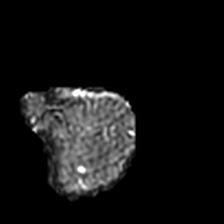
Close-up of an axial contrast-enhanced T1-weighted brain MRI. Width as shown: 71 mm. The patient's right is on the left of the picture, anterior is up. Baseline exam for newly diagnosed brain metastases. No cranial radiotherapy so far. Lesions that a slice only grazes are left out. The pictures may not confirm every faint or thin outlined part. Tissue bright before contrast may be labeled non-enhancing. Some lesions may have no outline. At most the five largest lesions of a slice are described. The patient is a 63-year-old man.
Findings: There is an enhancing metastasis in the left cerebellar hemisphere, measuring 4 mm.
Impression: Enhancing nodule in the left cerebellar hemisphere.